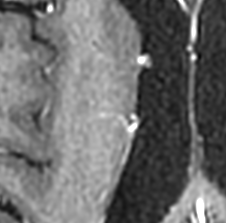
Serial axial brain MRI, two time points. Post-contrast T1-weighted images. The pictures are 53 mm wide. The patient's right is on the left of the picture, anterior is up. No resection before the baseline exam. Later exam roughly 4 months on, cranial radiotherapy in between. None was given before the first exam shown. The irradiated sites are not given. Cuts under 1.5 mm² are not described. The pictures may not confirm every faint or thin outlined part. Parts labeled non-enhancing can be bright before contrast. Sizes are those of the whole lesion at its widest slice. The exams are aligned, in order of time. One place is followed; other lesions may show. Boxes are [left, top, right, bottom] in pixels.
First exam: 4 mm, 0.02 mL, box [137, 53, 153, 68].
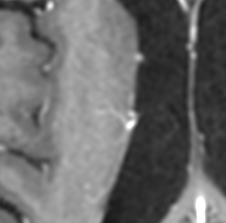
Second exam: 3 mm, 0.007 mL, box [137, 50, 146, 62].
- Target: a metastasis in the right deep gray matter.
- On the second exam, it measures 3 mm against 4 mm before (volume 0.02 to 0.007 mL).